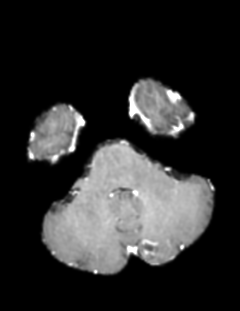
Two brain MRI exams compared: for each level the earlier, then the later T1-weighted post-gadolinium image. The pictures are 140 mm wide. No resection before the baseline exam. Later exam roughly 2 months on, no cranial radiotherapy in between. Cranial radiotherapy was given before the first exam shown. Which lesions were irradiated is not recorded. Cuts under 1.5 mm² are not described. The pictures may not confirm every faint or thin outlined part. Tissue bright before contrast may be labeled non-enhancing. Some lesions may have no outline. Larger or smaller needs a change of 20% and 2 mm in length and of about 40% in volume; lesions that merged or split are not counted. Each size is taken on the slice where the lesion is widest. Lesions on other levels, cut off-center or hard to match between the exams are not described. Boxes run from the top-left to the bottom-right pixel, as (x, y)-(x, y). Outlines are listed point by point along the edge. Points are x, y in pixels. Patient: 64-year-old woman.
Level 1, earlier: lesion in the left cerebellar hemisphere, 12 mm, box (142, 239)-(158, 256).
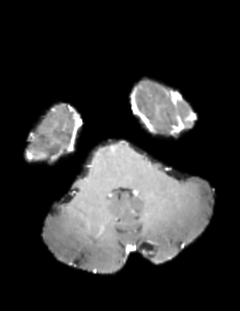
Level 1, later: the lesion in the left cerebellar hemisphere is replaced by an outlined resection cavity, with 11 mm of enhancing tissue at its margin, parts at box (143, 250)-(148, 254) and outline (149, 240) (153, 242) (157, 242) (159, 243) (159, 245) (155, 245) (154, 243) (149, 243) (148, 242) and box (149, 250)-(155, 254).
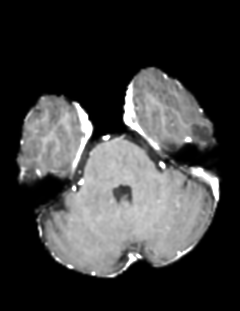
Level 2, earlier: no lesion outlined.
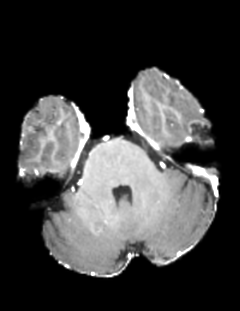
Level 2, later: the enhancement along the surgical cavity over the left temporal region is visible now (19 mm) and was not on the earlier exam, parts at outline (190, 120) (202, 120) (208, 122) (210, 124) (210, 129) (205, 125) (202, 126) (198, 123) (192, 123) (190, 125) (191, 126) (191, 133) (189, 133) (187, 131) (187, 122) and outline (197, 134) (200, 138) (203, 141) (211, 140) (213, 139) (213, 141) (211, 144) (203, 144) (202, 142) (200, 142) (198, 140).
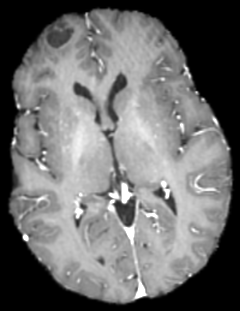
Level 3, earlier: lesion in the right frontal lobe, 20 mm, faint, box (44, 20)-(76, 51).
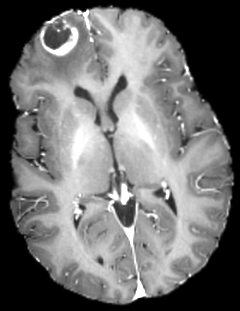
Level 3, later: the lesion in the right frontal lobe measures 24 mm, previously 20 mm (volume 2.2 to 4.0 mL), box (39, 19)-(78, 55).
Among the lesions described: one newly visible and one replaced by a cavity.